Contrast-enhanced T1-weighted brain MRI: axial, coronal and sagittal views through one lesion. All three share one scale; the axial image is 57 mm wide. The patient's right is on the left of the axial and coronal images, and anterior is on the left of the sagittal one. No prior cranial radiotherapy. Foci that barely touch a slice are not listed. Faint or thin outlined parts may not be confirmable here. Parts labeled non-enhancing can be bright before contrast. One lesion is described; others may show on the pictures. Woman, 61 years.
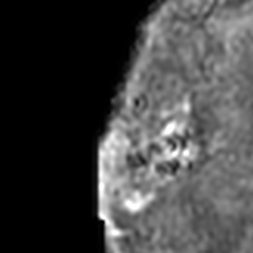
Axial: 14 mm long and up to 4 mm thick.
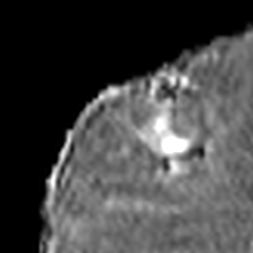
Coronal: 24 × 19 mm in three parts.
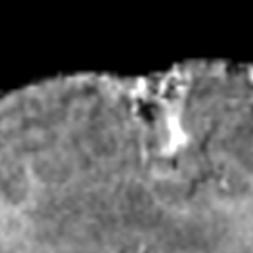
Sagittal: 24 × 8 mm in three parts.
The images show enhancing tissue at the cavity margin in the right frontal lobe. It extends over 14 mm in the axial plane and 26 mm in height; volume 0.56 mL.